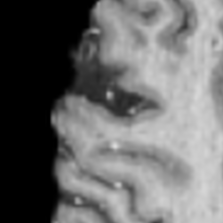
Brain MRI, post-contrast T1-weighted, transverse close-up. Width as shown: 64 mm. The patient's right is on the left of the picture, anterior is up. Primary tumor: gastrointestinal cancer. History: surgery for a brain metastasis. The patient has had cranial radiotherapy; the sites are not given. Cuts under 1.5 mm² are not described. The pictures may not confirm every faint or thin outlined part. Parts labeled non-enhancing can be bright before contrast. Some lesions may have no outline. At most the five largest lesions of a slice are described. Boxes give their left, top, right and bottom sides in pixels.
- A faint lesion in the right frontal lobe measures 3 mm. Position: box left=112, top=141, right=121, bottom=150.